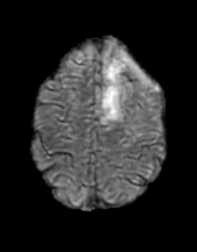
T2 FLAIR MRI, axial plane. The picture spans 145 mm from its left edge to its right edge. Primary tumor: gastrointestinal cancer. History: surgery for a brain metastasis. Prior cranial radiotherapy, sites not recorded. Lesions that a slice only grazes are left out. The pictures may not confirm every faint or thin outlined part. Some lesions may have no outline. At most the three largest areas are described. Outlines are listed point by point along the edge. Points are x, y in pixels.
Findings: An area of bright signal 50 × 22 mm across, edema or treatment change, touches no outlined lesion on this slice. Extent of the bright signal: outline 112,57 126,65 121,72 121,83 125,89 122,95 124,96 122,101 124,121 110,121 103,126 100,118 102,117 102,93 107,85 103,68 105,60 111,60.